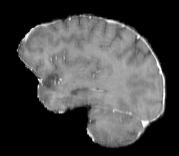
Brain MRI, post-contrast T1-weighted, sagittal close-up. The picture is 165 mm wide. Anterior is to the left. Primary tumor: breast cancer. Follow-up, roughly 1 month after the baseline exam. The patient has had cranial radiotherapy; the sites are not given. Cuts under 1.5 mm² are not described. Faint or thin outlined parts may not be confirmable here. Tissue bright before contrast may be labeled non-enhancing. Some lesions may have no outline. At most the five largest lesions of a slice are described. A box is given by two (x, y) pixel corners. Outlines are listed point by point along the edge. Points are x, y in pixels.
Over the left cerebral hemisphere there is a thin, surface-based enhancing metastasis, 147 mm from end to end in three parts. In the picture: parts at outline (52, 21) (56, 21) (55, 24) (52, 24) (48, 27) (44, 27) (43, 26) (43, 27) (40, 26) (38, 27) (36, 29) (37, 31) (35, 30) (32, 33) (32, 35) (28, 37) (28, 42) (21, 41) (23, 39) (26, 34) (30, 31) (30, 29) (34, 28) (38, 24) (45, 24) (46, 22) (51, 22) and (107, 20) and box (157, 115)-(159, 117).